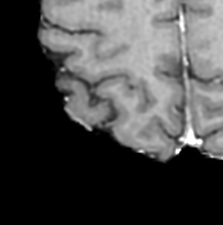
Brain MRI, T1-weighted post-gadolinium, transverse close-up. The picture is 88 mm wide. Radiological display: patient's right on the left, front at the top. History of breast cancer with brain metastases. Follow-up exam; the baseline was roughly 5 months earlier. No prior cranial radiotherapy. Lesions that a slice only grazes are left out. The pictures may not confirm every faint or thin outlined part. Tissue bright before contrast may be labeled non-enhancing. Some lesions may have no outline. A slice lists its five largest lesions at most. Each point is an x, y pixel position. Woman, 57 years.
A plaque-like enhancing deposit over the right parietal region measures 12 mm long and up to 2 mm thick. It is faint on this slice. In the picture: (70, 112).